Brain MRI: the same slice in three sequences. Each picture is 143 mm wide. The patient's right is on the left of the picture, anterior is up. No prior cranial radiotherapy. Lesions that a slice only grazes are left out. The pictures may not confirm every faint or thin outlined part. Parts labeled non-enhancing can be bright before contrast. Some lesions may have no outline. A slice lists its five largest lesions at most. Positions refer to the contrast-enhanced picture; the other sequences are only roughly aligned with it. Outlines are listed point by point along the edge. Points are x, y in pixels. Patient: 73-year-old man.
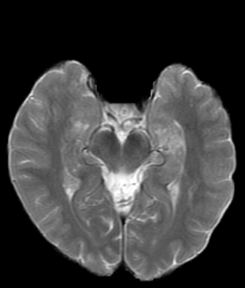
T2-weighted image.
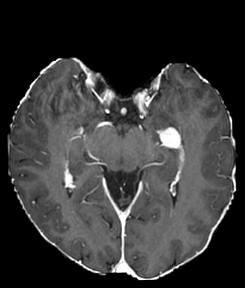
Post-contrast T1-weighted image.
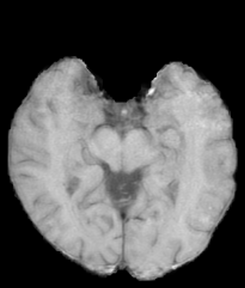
Pre-contrast T1-weighted image.
Findings: There is a metastasis in the left cerebral hemisphere, measuring 17 × 13 mm. In the picture: outline 167,127 173,127 178,130 182,138 181,148 166,148 161,145 158,138 158,130 162,130.
Impression: Enhancing lesion in the left cerebral hemisphere.